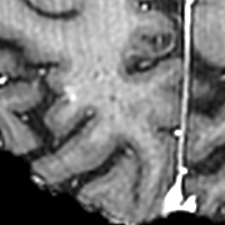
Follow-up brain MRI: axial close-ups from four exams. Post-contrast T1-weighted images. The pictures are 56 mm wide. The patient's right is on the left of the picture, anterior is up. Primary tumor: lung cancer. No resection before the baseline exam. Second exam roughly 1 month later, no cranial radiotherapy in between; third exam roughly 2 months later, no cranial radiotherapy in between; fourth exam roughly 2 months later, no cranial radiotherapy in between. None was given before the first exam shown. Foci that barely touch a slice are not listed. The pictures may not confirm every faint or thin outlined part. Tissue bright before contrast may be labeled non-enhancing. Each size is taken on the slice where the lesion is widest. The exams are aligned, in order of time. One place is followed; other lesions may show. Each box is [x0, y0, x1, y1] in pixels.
First exam: 5 × 4 mm, 0.03 mL, box [64, 86, 78, 103].
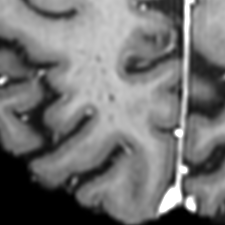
Second exam: no lesion outlined at this place.
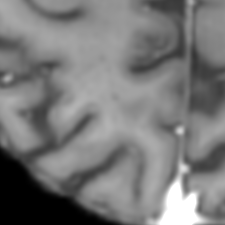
Third exam: no lesion outlined at this place.
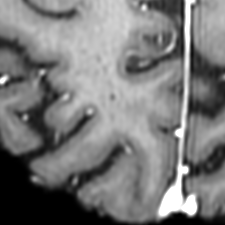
Fourth exam: no lesion outlined at this place.
- A lesion in the right parietal lobe is followed.
- On the second exam, it is no longer outlined (previously 5 mm).
- On the third exam, it still has no outline.
- On the fourth exam, it still has no outline.